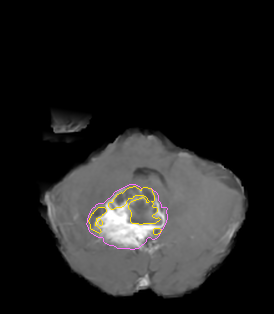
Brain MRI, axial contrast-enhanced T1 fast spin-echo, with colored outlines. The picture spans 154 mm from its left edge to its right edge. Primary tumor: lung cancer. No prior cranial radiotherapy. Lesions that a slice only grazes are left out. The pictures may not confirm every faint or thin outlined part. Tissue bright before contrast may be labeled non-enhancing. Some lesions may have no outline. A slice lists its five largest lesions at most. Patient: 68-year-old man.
Magenta: tumor; yellow: non-enhancing core.
{"lesion 1": "metastasis in the medial cerebellum, mostly on the right, 46 × 36 mm, partly non-enhancing"}